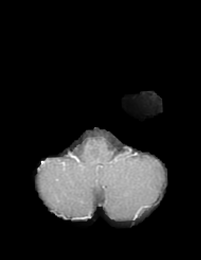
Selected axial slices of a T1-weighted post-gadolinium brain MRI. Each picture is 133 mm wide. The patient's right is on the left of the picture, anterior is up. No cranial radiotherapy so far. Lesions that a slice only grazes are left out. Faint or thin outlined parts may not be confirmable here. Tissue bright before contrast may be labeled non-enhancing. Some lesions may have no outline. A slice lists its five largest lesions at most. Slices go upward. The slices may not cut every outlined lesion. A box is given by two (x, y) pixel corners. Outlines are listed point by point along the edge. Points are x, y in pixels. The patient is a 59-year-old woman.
Slice 1: No metastasis is outlined at this level.
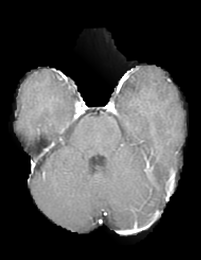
Slice 2: No lesion marked on this slice.
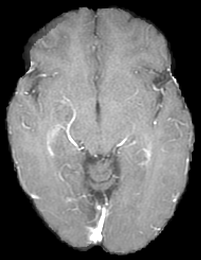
Slice 3: No metastasis is outlined at this level.
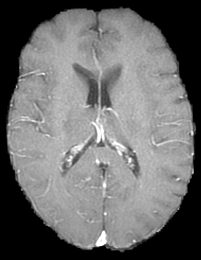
Slice 4: No metastasis recorded here.
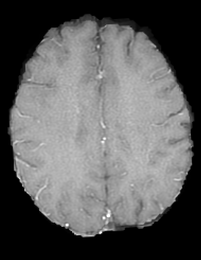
Slice 5: No metastasis is outlined at this level.
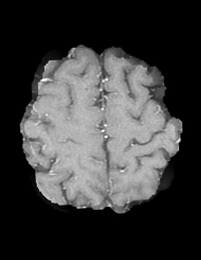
Slice 6: No metastasis recorded here.
No metastasis is outlined on this exam.